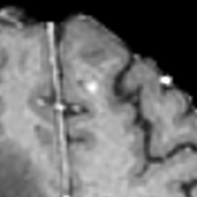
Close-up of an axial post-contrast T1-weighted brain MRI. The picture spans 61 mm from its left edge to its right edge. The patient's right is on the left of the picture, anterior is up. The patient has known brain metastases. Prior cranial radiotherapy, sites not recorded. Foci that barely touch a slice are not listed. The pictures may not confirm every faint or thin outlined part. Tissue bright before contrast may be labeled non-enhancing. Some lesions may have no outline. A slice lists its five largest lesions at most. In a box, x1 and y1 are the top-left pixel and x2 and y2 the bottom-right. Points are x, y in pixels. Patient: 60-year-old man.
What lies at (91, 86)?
In the left frontal lobe there is a metastasis, 4 mm.
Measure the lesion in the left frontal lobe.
About 4 mm.